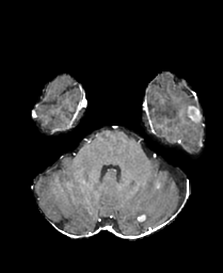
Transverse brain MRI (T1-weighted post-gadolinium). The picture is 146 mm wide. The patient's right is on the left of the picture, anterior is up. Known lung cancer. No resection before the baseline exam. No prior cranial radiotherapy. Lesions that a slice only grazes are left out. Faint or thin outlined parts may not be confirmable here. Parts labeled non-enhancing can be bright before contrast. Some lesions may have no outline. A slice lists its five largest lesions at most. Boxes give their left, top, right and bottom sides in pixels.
Findings: Four lesions are outlined on this slice. In the left cerebellar hemisphere there is an enhancing nodule, 6 × 6 mm. Location in the picture: box left=138, top=214, right=146, bottom=223. There is an enhancing metastasis in the left cerebellar hemisphere, measuring 4 mm. Position: box left=157, top=184, right=160, bottom=189. In the left temporal lobe there is a faint lesion, 5 mm. Location in the picture: box left=164, top=117, right=169, bottom=124. In the left temporal lobe there is an enhancing lesion, 13 × 9 mm. It is partly non-enhancing. Location in the picture: box left=187, top=106, right=202, bottom=124.
Impression: Multiple brain metastases.